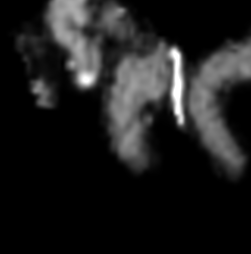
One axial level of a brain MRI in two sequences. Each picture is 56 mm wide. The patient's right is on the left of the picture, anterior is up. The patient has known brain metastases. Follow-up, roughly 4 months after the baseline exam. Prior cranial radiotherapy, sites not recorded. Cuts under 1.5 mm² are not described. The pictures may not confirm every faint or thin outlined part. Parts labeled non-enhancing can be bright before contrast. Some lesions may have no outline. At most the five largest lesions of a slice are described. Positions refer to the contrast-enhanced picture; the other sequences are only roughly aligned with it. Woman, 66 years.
T1-weighted post-gadolinium image.
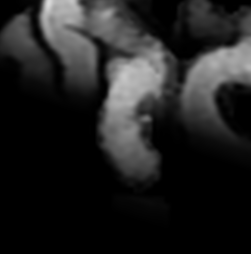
FLAIR image.
Findings: An enhancing metastasis in the right frontal region measures 5 × 4 mm.
Impression: Enhancing nodule in the right frontal region.